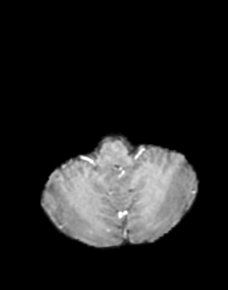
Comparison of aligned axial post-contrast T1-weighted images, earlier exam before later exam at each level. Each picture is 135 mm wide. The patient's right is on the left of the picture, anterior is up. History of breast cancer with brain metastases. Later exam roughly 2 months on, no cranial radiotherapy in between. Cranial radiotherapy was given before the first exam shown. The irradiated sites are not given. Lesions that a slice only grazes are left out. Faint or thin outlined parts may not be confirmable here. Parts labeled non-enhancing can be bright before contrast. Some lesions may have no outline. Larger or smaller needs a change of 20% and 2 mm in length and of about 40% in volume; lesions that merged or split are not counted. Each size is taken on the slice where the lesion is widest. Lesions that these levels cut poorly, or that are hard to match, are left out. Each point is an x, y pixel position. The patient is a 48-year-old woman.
Level 1, earlier: lesion in the right cerebellar hemisphere, 3 mm, faint, (90, 231); lesion in the right medial cerebellum, 3 mm, (107, 229).
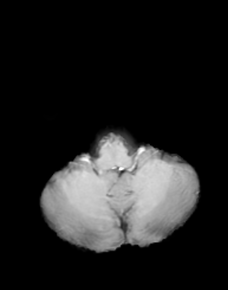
Level 1, later: the lesion in the right cerebellar hemisphere is no longer outlined (previously 3 mm); the lesion in the right medial cerebellum is no longer outlined (previously 3 mm).
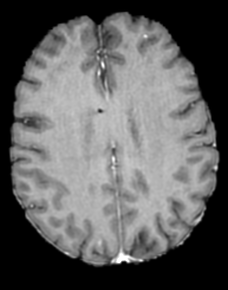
Level 2, earlier: lesion in the left frontal lobe, 4 mm, (145, 35).
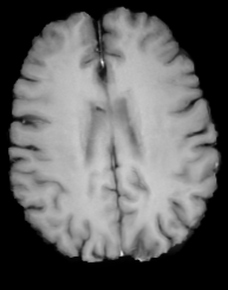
Level 2, later: the lesion in the left frontal lobe has no outline now; it measured 4 mm.
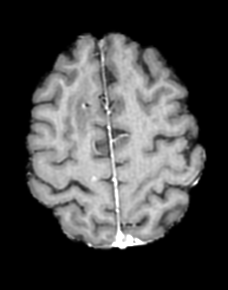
Level 3, earlier: lesion in the right frontoparietal region, 4 mm, faint, (94, 177).
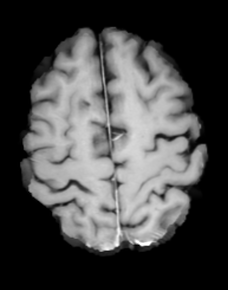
Level 3, later: the lesion in the right frontoparietal region is no longer outlined (previously 4 mm).
Findings: Among the lesions described: four no longer outlined.